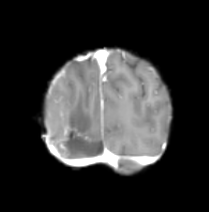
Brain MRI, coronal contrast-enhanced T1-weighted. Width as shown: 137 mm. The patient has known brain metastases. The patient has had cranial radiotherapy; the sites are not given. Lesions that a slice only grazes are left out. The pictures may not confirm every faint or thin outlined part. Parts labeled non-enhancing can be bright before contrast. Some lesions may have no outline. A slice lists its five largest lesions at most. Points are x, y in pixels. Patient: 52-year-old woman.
{"cavity": "near the tentorium on the right, 18 × 17 mm; (52, 143)", "lesion 1": "enhancing tissue at the cavity margin over the right occipital region, 17 mm from end to end in two parts; parts at (43, 136) and (65, 129)"}